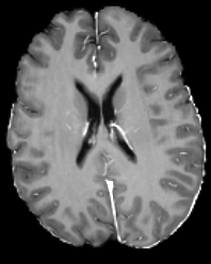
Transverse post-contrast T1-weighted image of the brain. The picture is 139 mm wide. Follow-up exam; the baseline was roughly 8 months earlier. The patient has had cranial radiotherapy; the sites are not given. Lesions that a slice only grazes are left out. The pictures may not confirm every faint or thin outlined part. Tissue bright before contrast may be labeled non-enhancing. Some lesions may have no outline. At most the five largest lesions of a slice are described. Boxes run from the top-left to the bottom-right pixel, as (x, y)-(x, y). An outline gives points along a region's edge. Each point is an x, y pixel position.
{"lesion 1": "plaque-like enhancing deposit over the right cerebral hemisphere, 24 mm from end to end in two parts, faint; parts at outline (42, 224) (48, 224) (48, 225) (51, 228) (52, 228) (52, 233) (50, 233) (47, 228) (43, 227) and outline (53, 234) (56, 234) (57, 236) (60, 236) (63, 238) (68, 239) (70, 241) (72, 241) (74, 244) (67, 244) (66, 242) (60, 241) (56, 237) (53, 237) (52, 236)", "lesion 2": "plaque-like enhancing deposit over the left cerebral hemisphere, 82 mm from end to end in five parts; largest parts at (156, 243) and (193, 203) and outline (202, 139) (205, 139) (205, 141) (206, 142) (206, 151) (203, 151) (205, 147) (201, 142)", "lesion 3": "thin, surface-based enhancing metastasis over the left cerebral hemisphere, 18 mm from end to end in two parts; parts at outline (192, 95) (192, 99) (194, 100) (194, 102) (189, 102) (188, 101) (188, 99) (190, 99) (191, 98) and outline (194, 104) (196, 107) (198, 109) (198, 113) (199, 114) (199, 116) (201, 117) (201, 121) (199, 121) (199, 118) (197, 116) (196, 116) (196, 112) (194, 109)", "lesion 4": "enhancing lesion in the left temporoparietal region, 2 mm; box (202, 171)-(205, 174)", "lesion 5": "lesion at the surface of the left temporoparietal region, 2 mm, faint; box (202, 166)-(205, 169)"}